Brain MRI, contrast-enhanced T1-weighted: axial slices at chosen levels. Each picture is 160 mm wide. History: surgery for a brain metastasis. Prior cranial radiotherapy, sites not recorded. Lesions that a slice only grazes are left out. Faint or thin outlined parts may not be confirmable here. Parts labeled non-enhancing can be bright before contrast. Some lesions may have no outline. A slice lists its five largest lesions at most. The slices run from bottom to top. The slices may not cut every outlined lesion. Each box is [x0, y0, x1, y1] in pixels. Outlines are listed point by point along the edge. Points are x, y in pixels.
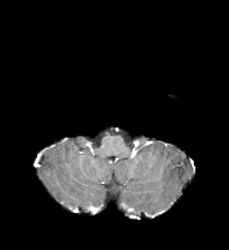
Slice 1: No metastasis is outlined at this level.
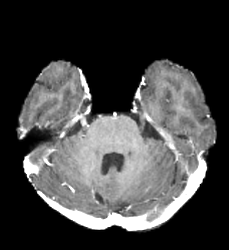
Slice 2: Enhancing lesion on the right, 8 × 5 mm, outline 83,116 86,117 87,123 86,127 82,126 80,123 80,118; surgical cavity in the right posterior fossa, 16 × 9 mm; outline 93,188 96,188 101,194 103,194 104,203 106,205 104,206 104,208 101,208 98,204 95,204 93,202 92,197.
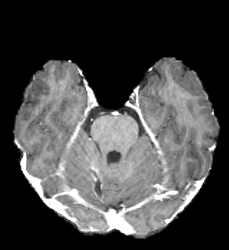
Slice 3: Surgical cavity in the right posterior fossa, 27 × 10 mm; outline 90,166 97,167 97,171 103,180 102,185 102,191 104,193 103,203 97,202 97,199 92,191 93,190 92,189 93,178 89,170.
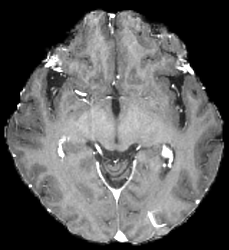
Slice 4: No metastasis is outlined at this level.
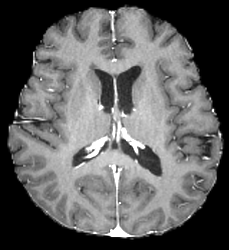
Slice 5: No lesion marked on this slice.
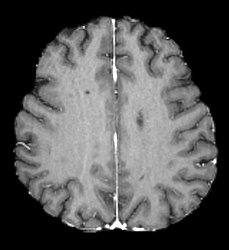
Slice 6: No lesion marked on this slice.
A single metastasis is outlined on the right: 8 × 5 mm, 0.06 mL. Surgical cavity in the right posterior fossa, 27 × 10 mm, with no outlined tumor touching it.